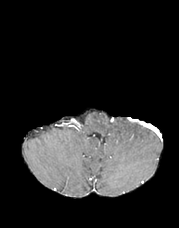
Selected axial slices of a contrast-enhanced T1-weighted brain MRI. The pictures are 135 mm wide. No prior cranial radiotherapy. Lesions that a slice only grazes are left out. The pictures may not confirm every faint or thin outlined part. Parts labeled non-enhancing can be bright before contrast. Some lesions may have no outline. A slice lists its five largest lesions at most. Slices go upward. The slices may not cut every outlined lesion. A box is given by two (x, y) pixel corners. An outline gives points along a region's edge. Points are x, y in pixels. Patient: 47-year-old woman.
Slice 1: No metastasis is outlined at this level.
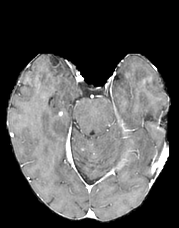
Slice 2: Metastatic lesion in the right temporal lobe, 5 × 4 mm, box (58, 111)-(63, 117); enhancing nodule in the right medial cerebellum, 5 mm, box (80, 148)-(86, 152).
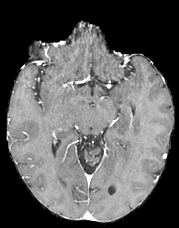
Slice 3: No metastasis is outlined at this level.
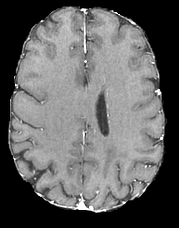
Slice 4: No metastasis is outlined at this level.
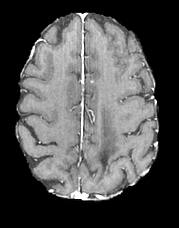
Slice 5: Enhancing metastasis in the left frontal lobe, 4 mm, box (90, 80)-(95, 85).
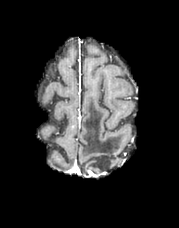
Slice 6: Enhancing lesion in the paramedian frontal region, 4 mm, box (71, 124)-(76, 129).
Findings: The exam shows four outlined metastases, 0.17 mL in all. The largest by volume, 5 × 4 mm, is in the right temporal lobe. Three lie above the tentorium and one below it.
Impression: Multiple brain metastases.